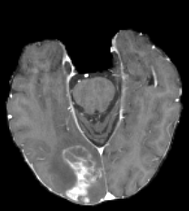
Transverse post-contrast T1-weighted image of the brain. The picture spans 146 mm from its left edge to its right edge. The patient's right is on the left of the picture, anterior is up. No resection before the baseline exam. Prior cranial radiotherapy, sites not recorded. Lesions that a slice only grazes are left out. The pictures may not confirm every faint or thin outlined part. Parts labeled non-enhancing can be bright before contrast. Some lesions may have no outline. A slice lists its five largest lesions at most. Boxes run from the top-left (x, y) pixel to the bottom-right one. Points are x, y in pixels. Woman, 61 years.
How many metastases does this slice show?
One: 47 × 32 mm in the right parieto-occipital region.
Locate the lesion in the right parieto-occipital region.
Box (63, 145) to (103, 204).